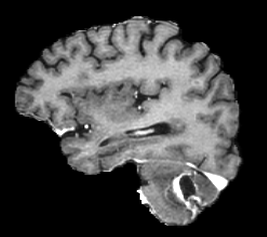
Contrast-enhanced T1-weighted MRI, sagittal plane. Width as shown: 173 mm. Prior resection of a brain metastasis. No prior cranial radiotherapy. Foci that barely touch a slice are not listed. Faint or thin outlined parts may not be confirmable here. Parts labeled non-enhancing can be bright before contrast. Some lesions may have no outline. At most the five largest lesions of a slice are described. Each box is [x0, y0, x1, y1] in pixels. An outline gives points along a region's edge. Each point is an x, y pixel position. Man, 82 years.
There is a surgical cavity in the right cerebellar hemisphere, 32 × 20 mm on this slice. Position: outline 184,163 191,163 191,173 199,176 199,186 202,192 200,199 202,200 199,204 199,208 195,211 191,210 190,204 184,204 180,196 175,194 173,189 170,188 169,181 173,177 173,171. Enhancement along the surgical cavity, 24 × 12 mm in three parts, lies in the right cerebellar hemisphere. In the picture: parts at outline 169,179 171,186 170,187 173,188 173,191 175,194 172,192 170,192 168,189 168,190 168,197 170,198 170,201 167,201 165,199 165,188 167,186 167,180 and outline 176,194 180,194 181,197 184,201 181,202 177,200 and outline 185,204 191,204 191,209 188,209. There is a metastatic lesion in the right parietal lobe, measuring 8 × 6 mm. Location in the picture: outline 195,78 203,79 203,85 200,87 192,85 191,81. There is enhancement along the surgical cavity near the tentorium on the right, measuring 5 mm. In the picture: box [191, 172, 198, 175].